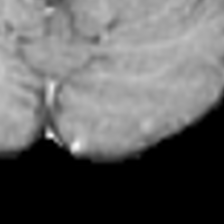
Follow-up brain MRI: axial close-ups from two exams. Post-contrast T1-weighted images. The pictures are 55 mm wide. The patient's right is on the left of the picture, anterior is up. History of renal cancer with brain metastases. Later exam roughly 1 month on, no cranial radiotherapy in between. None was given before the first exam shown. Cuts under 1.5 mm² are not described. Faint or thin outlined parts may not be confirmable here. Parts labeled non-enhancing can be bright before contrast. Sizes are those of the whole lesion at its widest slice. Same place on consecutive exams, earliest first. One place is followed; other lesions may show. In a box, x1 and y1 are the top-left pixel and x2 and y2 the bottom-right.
First exam: 4 mm, 0.02 mL, faint, box x1=140 y1=117 x2=151 y2=133.
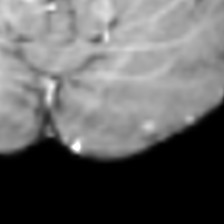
Second exam: 4 mm, 0.02 mL, box x1=144 y1=119 x2=157 y2=134.
The images follow a lesion in the left cerebellar hemisphere. On the second exam, it is about the same size (4 and 4 mm).